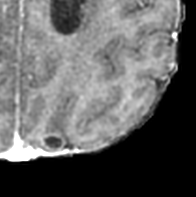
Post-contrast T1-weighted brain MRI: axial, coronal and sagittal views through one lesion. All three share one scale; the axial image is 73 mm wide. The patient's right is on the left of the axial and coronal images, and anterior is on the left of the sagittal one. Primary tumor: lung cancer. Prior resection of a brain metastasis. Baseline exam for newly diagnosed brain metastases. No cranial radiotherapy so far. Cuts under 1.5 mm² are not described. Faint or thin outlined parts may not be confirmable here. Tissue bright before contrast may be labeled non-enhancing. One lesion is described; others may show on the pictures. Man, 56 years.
Axial: 10 × 8 mm, faint.
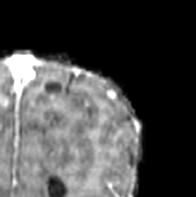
Coronal: 10 × 10 mm, faint.
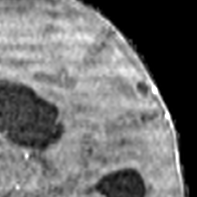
Sagittal: 9 × 7 mm, faint.
Findings: There is a metastatic lesion in the left parieto-occipital region. It measures 10 × 8 mm in the axial plane and 8 mm in total height, with a volume of 0.28 mL. The non-enhancing core makes up 47% of its volume.